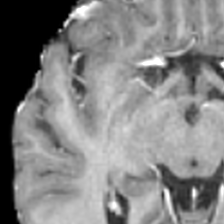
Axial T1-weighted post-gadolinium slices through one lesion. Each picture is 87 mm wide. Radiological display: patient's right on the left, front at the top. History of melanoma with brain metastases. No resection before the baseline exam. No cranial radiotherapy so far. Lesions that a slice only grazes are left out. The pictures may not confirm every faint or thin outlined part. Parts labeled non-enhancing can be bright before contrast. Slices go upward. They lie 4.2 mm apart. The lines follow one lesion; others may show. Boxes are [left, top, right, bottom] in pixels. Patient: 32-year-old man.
Slice 1: the lesion has no outline here.
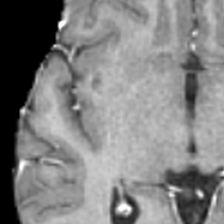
Slice 2: 3 mm, faint, box [86, 75, 92, 81].
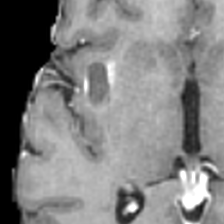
Slice 3: 19 × 14 mm, with a non-enhancing core, box [83, 61, 115, 106].
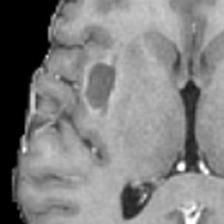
Slice 4: 23 × 15 mm, with a non-enhancing core, box [82, 57, 122, 114].
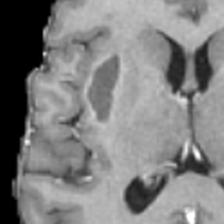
Slice 5: 28 × 14 mm, with a non-enhancing core, box [84, 55, 123, 124].
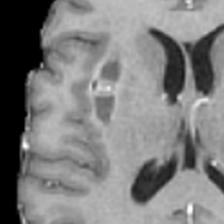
Slice 6: 28 × 14 mm, with a non-enhancing core, box [86, 55, 126, 127].
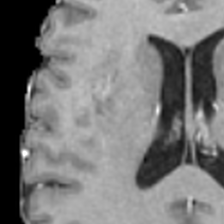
Slice 7: 23 × 10 mm, with a non-enhancing core, box [92, 62, 121, 119].
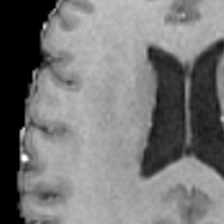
Slice 8: the lesion has no outline here.
{"lesion": "lesion in the right cerebral hemisphere", "size": "28 × 14 mm axial, 25 mm high, 4.8 mL", "non-enhancing core": "72%"}